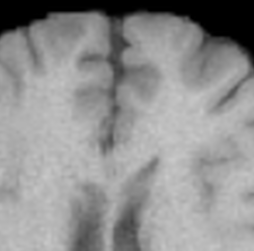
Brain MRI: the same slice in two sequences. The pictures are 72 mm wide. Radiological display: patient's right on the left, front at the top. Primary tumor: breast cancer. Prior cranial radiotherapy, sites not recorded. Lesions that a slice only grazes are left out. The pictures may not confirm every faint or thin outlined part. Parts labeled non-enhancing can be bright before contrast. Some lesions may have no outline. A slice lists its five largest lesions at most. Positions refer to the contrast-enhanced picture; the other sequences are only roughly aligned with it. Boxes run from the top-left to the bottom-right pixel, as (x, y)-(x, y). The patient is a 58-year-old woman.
Unenhanced T1-weighted image.
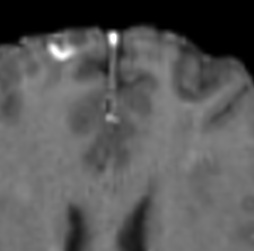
Contrast-enhanced T1-weighted image.
Findings: A metastasis in the right frontal lobe measures 10 × 10 mm. Location in the picture: box (46, 29)-(79, 61).
Impression: Enhancing nodule in the right frontal lobe.